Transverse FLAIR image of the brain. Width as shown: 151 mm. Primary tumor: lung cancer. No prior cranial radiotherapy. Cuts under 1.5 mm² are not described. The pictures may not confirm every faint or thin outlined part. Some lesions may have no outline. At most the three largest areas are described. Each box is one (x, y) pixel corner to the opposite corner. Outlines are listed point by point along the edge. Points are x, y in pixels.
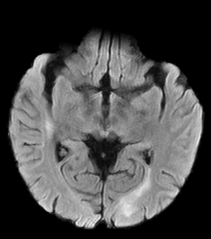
Findings: A lesion of 12 × 11 mm in the left cerebral hemisphere has surrounding bright signal, in keeping with edema, over 44 × 16 mm. Extent of the bright signal: outline 150,171 151,187 139,201 139,210 131,219 130,224 119,225 116,222 118,217 116,205 119,199 141,183, with a gap at outline 127,196 132,196 136,199 136,207 134,209 124,209 123,203 121,202. An area of bright signal 14 × 6 mm across, in keeping with edema, touches no outlined lesion on this slice. Extent of the bright signal: box (45, 119) to (53, 138).
Impression: Perilesional edema.